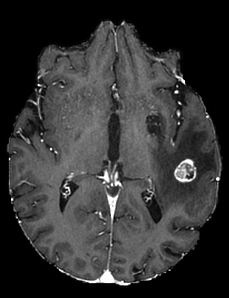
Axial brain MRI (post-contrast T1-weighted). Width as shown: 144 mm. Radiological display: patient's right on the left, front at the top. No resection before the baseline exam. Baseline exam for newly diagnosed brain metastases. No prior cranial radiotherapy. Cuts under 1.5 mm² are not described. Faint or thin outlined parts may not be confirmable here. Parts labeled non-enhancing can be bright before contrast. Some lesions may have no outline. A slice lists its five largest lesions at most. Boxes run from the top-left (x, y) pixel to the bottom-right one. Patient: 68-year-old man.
- A metastasis, 16 × 15 mm, lies in the left temporal lobe. A non-enhancing core lies within it. Location in the picture: box (174, 158) to (197, 183).